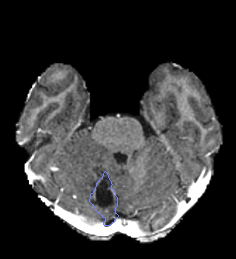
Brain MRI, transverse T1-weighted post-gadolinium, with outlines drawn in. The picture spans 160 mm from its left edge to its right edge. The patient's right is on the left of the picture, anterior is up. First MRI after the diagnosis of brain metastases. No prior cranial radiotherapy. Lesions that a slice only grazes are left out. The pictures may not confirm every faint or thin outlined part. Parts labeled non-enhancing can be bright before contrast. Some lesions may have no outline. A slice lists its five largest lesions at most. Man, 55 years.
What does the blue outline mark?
A resection cavity of 36 × 18 mm lies in the right cerebellar hemisphere.